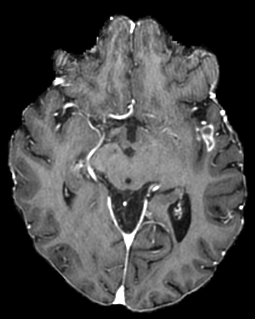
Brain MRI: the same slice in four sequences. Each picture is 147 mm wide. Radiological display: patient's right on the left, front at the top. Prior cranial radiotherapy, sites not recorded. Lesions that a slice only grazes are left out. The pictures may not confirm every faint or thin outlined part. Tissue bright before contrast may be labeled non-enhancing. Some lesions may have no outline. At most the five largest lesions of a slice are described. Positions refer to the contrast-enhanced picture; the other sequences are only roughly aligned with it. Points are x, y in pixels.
Post-contrast T1-weighted image.
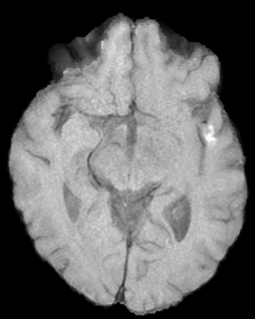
Unenhanced T1-weighted image.
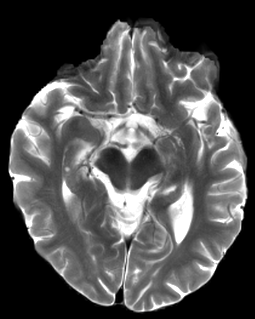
T2-weighted image.
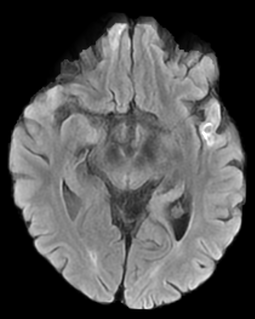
T2 FLAIR image.
Findings: Enhancing tissue at the cavity margin in the left temporo-insular region measures 17 × 10 mm. A non-enhancing core lies within it. Bright T2/FLAIR signal (edema or treatment change) of 8 × 6 mm is outlined beside it. Location in the picture: (207, 132).
Impression: Enhancement along the surgical cavity in the left temporo-insular region.